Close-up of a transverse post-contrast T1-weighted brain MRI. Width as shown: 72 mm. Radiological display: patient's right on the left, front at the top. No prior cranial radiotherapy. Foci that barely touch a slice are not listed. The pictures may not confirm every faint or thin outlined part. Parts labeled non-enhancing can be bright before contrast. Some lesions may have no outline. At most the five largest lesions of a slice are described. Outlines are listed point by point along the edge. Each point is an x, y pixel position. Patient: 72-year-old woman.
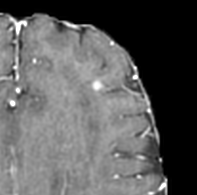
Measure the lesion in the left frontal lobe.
About 6 × 5 mm.
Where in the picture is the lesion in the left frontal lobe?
Outline 96,78 104,81 104,88 93,94 90,82.
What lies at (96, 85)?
There is a metastasis in the left frontal lobe, measuring 6 × 5 mm.